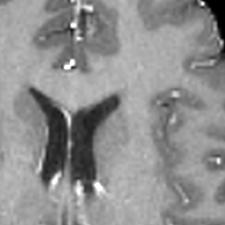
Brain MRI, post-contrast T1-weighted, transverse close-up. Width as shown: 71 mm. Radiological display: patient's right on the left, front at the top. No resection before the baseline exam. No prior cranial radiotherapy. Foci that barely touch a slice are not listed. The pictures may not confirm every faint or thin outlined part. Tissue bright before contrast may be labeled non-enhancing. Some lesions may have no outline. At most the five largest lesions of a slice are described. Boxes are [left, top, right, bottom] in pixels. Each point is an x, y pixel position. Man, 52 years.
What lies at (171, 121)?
A metastasis, 3 mm, lies in the left fronto-insular region.
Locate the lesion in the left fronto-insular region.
Box [169, 115, 175, 124].